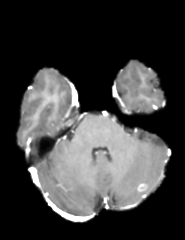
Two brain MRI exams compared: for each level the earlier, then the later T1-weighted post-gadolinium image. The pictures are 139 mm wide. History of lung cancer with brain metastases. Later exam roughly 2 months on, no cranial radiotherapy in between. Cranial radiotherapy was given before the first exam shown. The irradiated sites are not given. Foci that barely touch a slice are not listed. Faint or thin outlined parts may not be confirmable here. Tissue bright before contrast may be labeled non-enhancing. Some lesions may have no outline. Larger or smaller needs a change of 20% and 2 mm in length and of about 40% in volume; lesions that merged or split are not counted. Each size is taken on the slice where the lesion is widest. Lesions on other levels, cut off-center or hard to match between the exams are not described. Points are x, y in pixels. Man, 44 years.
Level 1, earlier: lesion in the left cerebellar hemisphere, 9 mm, (141, 187).
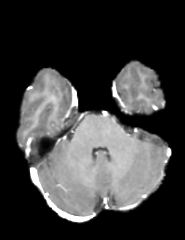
Level 1, later: the lesion in the left cerebellar hemisphere has no outline now; it measured 9 mm.
{"outlined metastases": "1 earlier, 0 later", "their volume": "0.19 to 0 mL", "changes": "one no longer outlined"}